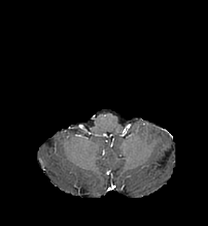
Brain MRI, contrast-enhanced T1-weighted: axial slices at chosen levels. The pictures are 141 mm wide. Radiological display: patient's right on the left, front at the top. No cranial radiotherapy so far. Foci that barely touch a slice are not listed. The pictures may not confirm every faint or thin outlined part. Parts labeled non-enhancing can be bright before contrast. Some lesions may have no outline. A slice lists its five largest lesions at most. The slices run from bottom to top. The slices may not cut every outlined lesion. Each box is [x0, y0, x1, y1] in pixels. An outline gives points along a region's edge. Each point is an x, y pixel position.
Slice 1: No metastasis recorded here.
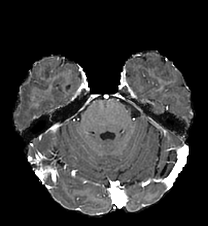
Slice 2: No metastasis is outlined at this level.
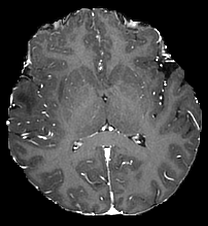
Slice 3: No lesion marked on this slice.
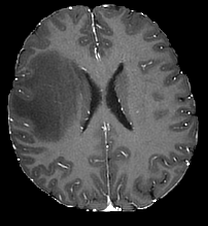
Slice 4: No metastasis is outlined at this level.
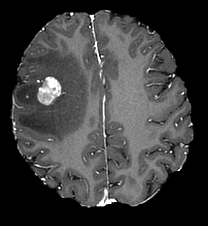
Slice 5: Metastasis in the right frontal lobe, 3 mm, box [26, 95, 29, 99]; enhancing lesion in the right frontal lobe, 21 × 16 mm, outline 48,76 58,79 62,85 62,95 53,105 47,106 38,102 37,91 44,78.
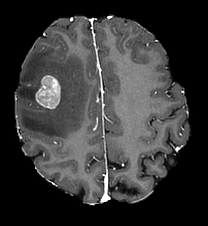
Slice 6: Metastasis in the right frontal lobe, 25 × 19 mm, outline 44,75 56,77 61,85 61,103 54,110 43,108 36,101 36,92 41,86 41,78.
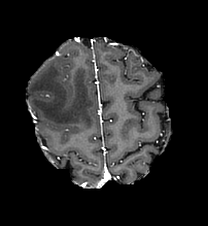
Slice 7: No metastasis is outlined at this level.
- Number of metastases: two; total tumor volume 3.8 mL.
- The largest by volume, 25 × 19 mm, is in the right frontal lobe.